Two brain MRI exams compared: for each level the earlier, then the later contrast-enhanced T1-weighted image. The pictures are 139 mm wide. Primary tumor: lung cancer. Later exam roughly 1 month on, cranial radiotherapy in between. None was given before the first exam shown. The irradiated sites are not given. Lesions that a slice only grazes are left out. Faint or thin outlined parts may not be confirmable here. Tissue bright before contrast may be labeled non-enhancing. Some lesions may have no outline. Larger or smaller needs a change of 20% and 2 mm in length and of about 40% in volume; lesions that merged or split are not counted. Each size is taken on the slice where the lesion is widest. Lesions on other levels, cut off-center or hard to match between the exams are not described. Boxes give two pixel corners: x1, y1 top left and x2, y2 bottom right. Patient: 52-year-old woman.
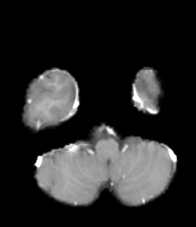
Level 1, earlier: lesion in the left temporal region, 4 mm, faint, box x1=144 y1=69 x2=148 y2=74.
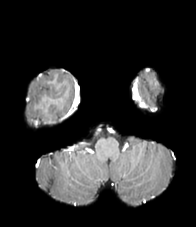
Level 1, later: the lesion in the left temporal region measures 5 mm against 4 mm before (volume 0.02 to 0.03 mL), box x1=145 y1=68 x2=151 y2=72.
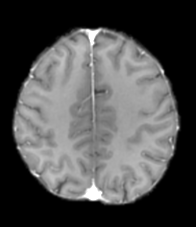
Level 2, earlier: no lesion outlined.
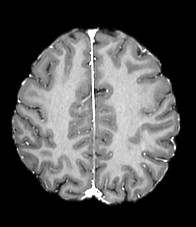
Level 2, later: the lesion in the left frontoparietal region is visible now (3 mm) and was not on the earlier exam, box x1=153 y1=109 x2=156 y2=111.
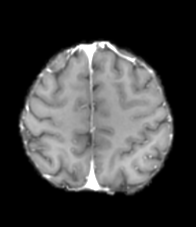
Level 3, earlier: no lesion outlined.
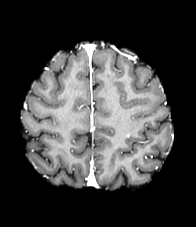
Level 3, later: the lesion in the left frontoparietal region is visible now (4 mm) and was not on the earlier exam, box x1=125 y1=134 x2=130 y2=138.
- Among the lesions described: two newly visible.